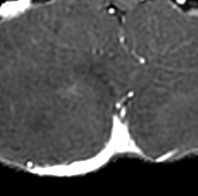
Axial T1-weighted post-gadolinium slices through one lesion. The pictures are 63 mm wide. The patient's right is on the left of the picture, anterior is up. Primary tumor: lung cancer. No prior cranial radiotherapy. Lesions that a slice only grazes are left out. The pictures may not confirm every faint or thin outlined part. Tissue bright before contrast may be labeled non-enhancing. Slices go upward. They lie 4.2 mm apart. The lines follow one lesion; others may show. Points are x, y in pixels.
Slice 1: the lesion has no outline here.
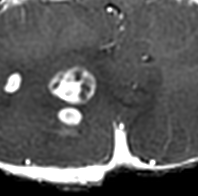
Slice 2: 24 × 16 mm, (76, 84).
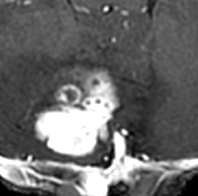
Slice 3: 32 × 26 mm, (84, 102).
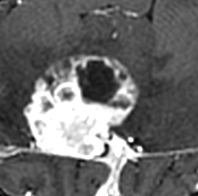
Slice 4: 39 × 33 mm, with a non-enhancing core, (73, 106).
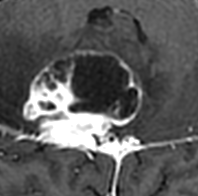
Slice 5: 40 × 32 mm, with a non-enhancing core, (74, 100).
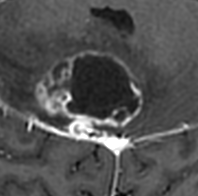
Slice 6: 35 × 28 mm, with a non-enhancing core, (92, 89).
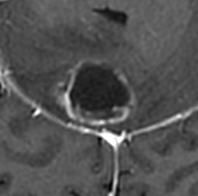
Slice 7: 26 × 22 mm, with a non-enhancing core, (97, 93).
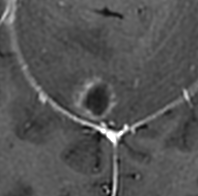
Slice 8: 14 × 14 mm, with a non-enhancing core, (96, 97).
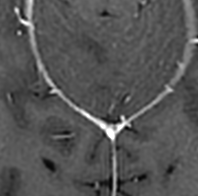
Slice 9: the lesion has no outline here.
The images show a ring-enhancing metastasis in the medial cerebellum, mostly on the right. Overall size: 40 × 32 mm axially, 32 mm craniocaudally; volume 16 mL. About 33% of the lesion does not enhance.